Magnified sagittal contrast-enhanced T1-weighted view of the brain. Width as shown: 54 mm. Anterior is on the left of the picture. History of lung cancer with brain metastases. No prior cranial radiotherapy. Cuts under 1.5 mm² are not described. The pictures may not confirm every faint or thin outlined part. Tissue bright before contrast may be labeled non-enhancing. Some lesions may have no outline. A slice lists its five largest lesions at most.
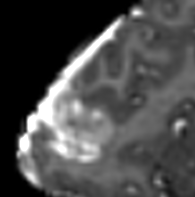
A resection cavity of 18 × 13 mm lies in the right frontal lobe. There is enhancement along the surgical cavity in the right frontal lobe, measuring 22 mm long and up to 5 mm thick.